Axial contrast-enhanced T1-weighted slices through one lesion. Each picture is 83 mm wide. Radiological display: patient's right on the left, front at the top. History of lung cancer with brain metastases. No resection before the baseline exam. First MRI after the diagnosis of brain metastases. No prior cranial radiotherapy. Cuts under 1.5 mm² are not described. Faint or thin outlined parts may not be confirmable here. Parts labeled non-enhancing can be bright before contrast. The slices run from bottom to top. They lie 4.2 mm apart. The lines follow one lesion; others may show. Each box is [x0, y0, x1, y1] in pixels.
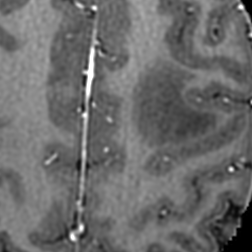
Slice 1: the lesion has no outline here.
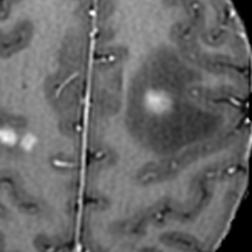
Slice 2: 9 × 7 mm, box [147, 92, 171, 113].
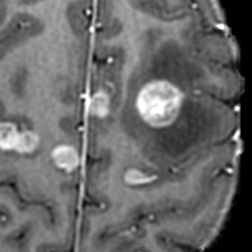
Slice 3: 16 × 15 mm, box [137, 82, 181, 126].
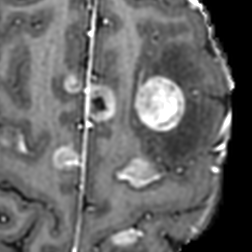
Slice 4: 20 × 17 mm, box [135, 75, 186, 133].
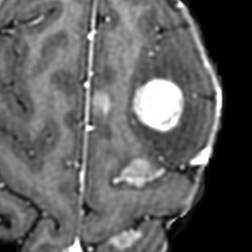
Slice 5: 19 × 18 mm, box [132, 77, 184, 133].
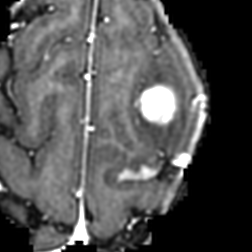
Slice 6: 14 × 14 mm, box [138, 84, 177, 126].
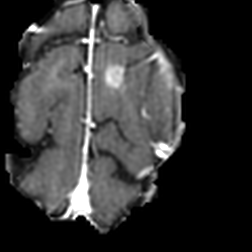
Slice 7: the lesion has no outline here.
The images show a metastasis in the left frontal lobe. It measures 20 × 17 mm in the axial plane and 21 mm in total height, with a volume of 3.6 mL.